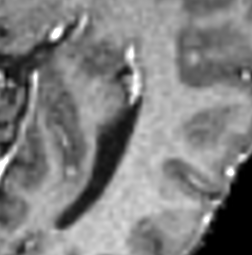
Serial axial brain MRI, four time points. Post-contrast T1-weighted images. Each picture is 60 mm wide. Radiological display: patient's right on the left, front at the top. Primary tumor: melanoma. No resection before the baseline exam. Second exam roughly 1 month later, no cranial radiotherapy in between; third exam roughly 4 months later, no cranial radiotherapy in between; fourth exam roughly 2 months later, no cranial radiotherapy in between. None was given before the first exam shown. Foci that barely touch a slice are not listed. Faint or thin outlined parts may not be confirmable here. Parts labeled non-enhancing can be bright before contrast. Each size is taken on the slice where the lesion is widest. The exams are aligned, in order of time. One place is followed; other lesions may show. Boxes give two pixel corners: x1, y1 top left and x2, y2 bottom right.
First exam: 5 mm, 0.03 mL, faint, box x1=183 y1=49 x2=201 y2=66.
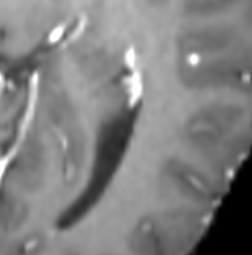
Second exam: 5 mm, 0.04 mL, box x1=189 y1=49 x2=201 y2=67.
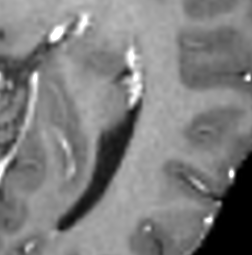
Third exam: no lesion outlined at this place.
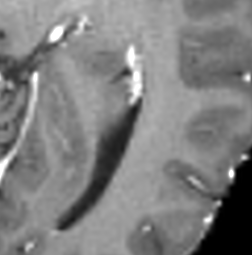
Fourth exam: no lesion outlined at this place.
A lesion in the left temporal lobe is followed. On the second exam, it measures 5 mm, previously 5 mm (volume 0.03 to 0.04 mL). On the third exam, it is not outlined any more (5 mm before). On the fourth exam, it still has no outline.